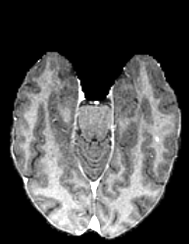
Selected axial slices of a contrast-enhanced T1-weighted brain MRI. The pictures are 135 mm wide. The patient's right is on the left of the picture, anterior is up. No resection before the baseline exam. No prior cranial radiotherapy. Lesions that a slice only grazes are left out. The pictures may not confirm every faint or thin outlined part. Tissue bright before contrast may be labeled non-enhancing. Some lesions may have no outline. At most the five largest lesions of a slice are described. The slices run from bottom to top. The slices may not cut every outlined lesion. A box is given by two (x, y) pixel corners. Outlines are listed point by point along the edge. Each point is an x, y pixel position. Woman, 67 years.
Slice 1: Enhancing metastasis in the left temporal lobe, 4 mm.
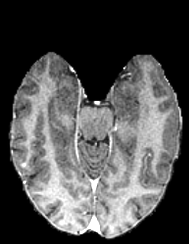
Slice 2: Metastasis in the right temporal lobe, 4 mm; faint lesion in the left temporal lobe, 2 mm, box (156, 140)-(157, 143).
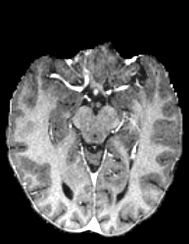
Slice 3: Enhancing lesion in the right occipital lobe, 4 mm; poorly enhancing lesion in the left cerebral hemisphere, 6 × 6 mm, box (136, 170)-(144, 177).
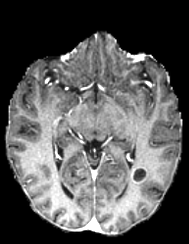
Slice 4: Enhancing metastasis in the right temporal lobe, 4 mm; faint lesion in the left cerebral hemisphere, 15 × 13 mm, box (130, 167)-(149, 183).
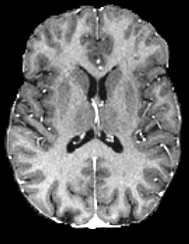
Slice 5: Enhancing metastasis in the left parieto-occipital region, 4 mm; poorly enhancing lesion in the left parietal lobe, 2 mm, box (121, 181)-(123, 183).
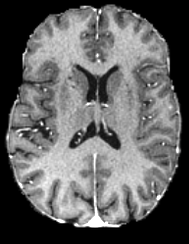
Slice 6: Enhancing metastasis in the left frontoparietal region, 4 mm.
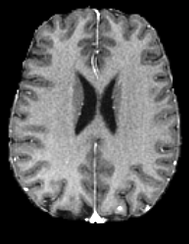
Slice 7: Faint lesion in the right frontal lobe, 2 mm, box (46, 36)-(48, 38); poorly enhancing lesion in the right parietal lobe, 2 mm, box (66, 162)-(68, 164); enhancing nodule in the left parieto-occipital region, 6 × 6 mm.
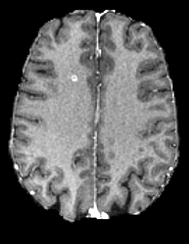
Slice 8: Enhancing metastasis in the right frontal lobe, 7 × 5 mm.
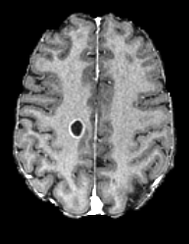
Slice 9: Faint lesion in the right frontoparietal region, 16 × 13 mm, box (68, 118)-(85, 139); lesion in the left frontoparietal region, 2 mm, box (119, 169)-(121, 171).
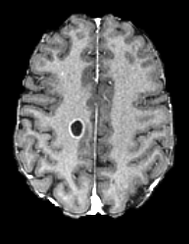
Slice 10: Enhancing lesion in the right frontal lobe, 2 mm; centrally non-enhancing metastasis in the right frontoparietal region, 16 × 13 mm; metastatic lesion in the left frontoparietal region, 4 mm.
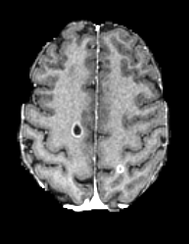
Slice 11: Ring-enhancing metastasis in the right frontoparietal region, 12 × 10 mm; lesion in the left frontoparietal region, 8 × 7 mm.
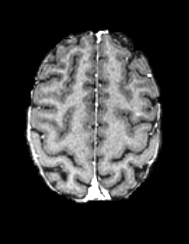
Slice 12: Enhancing metastasis in the left frontal lobe, 4 mm.
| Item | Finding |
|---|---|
| Metastases on these slices | 16 |
| Largest by volume | 16 × 13 mm in the right frontoparietal region |